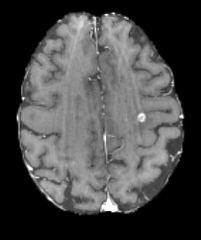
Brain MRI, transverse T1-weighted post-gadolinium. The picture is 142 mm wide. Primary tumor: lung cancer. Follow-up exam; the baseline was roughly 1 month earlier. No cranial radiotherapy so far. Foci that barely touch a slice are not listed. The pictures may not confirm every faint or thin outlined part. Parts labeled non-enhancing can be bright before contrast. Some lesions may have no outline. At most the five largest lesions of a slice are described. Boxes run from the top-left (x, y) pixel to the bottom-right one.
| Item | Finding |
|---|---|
| Lesion 1 | enhancing metastasis in the left frontal lobe, 8 × 7 mm; box (137, 113) to (146, 123) |